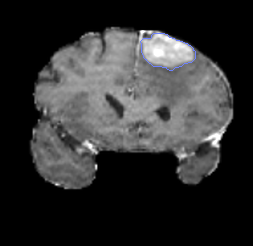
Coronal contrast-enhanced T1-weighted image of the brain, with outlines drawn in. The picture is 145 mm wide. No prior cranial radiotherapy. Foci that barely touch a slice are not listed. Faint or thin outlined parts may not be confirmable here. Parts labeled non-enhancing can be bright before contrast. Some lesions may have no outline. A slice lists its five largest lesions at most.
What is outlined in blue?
A metastasis, 32 × 20 mm, lies in the left frontal lobe.